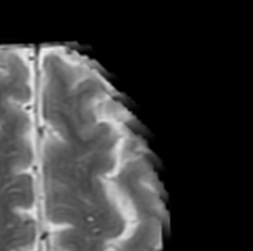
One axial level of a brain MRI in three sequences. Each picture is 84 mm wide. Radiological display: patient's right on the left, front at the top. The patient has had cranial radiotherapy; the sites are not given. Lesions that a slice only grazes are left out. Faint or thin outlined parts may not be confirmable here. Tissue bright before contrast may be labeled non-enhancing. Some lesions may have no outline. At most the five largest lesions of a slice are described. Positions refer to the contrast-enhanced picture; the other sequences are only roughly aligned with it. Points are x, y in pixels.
T2-weighted image.
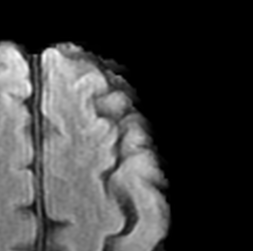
T2 FLAIR image.
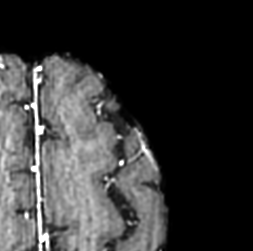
Post-contrast T1-weighted image.
A plaque-like enhancing deposit, 11 mm long and up to 2 mm thick, lies over the left frontal region. Position: (143, 142).